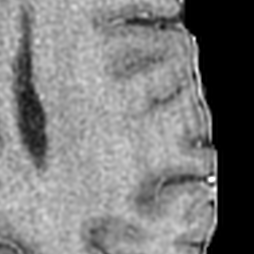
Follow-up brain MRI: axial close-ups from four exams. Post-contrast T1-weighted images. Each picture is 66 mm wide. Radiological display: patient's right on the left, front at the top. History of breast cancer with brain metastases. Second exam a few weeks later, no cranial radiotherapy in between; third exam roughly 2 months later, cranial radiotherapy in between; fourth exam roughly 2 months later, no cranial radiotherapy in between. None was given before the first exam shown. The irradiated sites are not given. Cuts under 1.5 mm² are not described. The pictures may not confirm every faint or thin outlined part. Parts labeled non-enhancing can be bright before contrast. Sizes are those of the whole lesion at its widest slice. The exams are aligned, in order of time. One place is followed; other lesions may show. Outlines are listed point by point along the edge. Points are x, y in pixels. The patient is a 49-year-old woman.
First exam: no lesion outlined at this place.
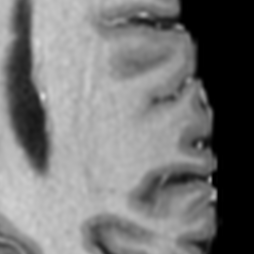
Second exam: no lesion outlined at this place.
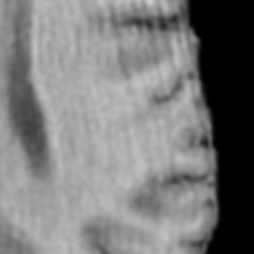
Third exam: no lesion outlined at this place.
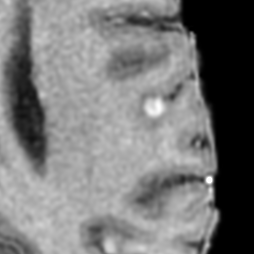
Fourth exam: 6 × 4 mm, 0.09 mL, outline 148,99 162,99 166,112 162,115 146,115 143,106.
Findings: The images follow a lesion in the left frontoparietal region. On the second exam, it has no outline yet. On the third exam, it has no outline yet. On the fourth exam, it has newly appeared (6 mm).
Impression: New lesion in the left frontoparietal region.